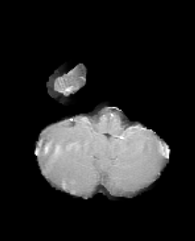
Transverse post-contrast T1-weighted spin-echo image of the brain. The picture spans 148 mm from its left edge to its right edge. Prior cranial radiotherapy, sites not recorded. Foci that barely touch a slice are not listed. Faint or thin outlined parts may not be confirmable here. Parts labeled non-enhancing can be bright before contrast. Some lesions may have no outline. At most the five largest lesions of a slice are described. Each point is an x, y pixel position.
{"lesion 1": "poorly enhancing lesion in the right cerebellar hemisphere, 16 × 13 mm; (69, 186)"}